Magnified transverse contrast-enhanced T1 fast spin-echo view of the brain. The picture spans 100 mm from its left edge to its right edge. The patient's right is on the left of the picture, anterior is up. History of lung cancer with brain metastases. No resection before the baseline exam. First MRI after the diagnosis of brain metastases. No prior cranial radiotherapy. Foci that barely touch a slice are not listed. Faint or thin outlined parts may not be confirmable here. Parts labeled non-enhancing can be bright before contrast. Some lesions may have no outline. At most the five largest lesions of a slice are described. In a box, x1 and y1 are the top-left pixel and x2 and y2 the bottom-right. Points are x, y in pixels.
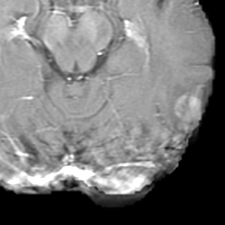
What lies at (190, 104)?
A metastasis in the left temporal lobe measures 10 × 8 mm.
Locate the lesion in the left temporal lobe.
Box x1=182 y1=94 x2=199 y2=116.
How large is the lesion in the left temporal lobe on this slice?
About 10 × 8 mm.